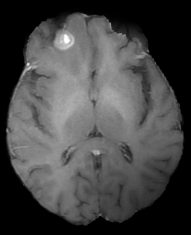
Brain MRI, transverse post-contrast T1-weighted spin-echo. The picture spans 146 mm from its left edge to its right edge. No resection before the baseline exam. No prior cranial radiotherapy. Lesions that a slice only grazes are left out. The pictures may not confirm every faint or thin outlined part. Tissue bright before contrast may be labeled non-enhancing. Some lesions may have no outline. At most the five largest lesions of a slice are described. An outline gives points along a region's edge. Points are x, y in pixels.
An enhancing metastasis, 18 × 18 mm, lies in the right frontal lobe. In the picture: outline 60,30 67,31 76,40 75,48 70,52 60,53 54,48 54,37.